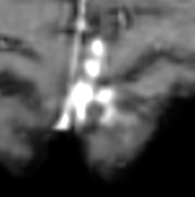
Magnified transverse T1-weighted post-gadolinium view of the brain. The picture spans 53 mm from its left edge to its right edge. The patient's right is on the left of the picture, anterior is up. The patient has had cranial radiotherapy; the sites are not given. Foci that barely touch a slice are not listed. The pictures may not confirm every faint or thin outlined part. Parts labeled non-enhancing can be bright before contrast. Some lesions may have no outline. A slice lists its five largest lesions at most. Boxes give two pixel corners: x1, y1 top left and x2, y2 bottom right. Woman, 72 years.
There is an enhancing mass in the left frontoparietal region, measuring 24 × 15 mm. A small part of it does not enhance. In the picture: box x1=69 y1=38 x2=121 y2=126.